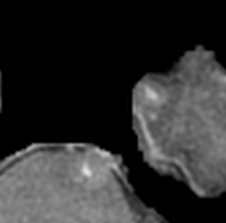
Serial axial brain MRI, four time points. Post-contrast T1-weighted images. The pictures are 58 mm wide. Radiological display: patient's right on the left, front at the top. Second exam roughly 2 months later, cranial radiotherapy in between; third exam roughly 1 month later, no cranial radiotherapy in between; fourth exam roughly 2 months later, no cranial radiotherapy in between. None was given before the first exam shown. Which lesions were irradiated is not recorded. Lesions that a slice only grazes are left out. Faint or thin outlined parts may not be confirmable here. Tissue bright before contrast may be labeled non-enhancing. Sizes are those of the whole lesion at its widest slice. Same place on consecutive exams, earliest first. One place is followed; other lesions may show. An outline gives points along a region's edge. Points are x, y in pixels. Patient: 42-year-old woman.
First exam: 6 × 4 mm, 0.08 mL, outline 147,86 152,87 164,97 165,101 157,107 145,103 143,101 143,90.
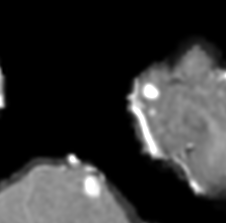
Second exam: 5 × 4 mm, 0.04 mL, outline 145,83 152,83 159,89 160,95 157,99 150,100 143,96.
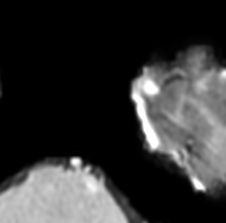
Third exam: 6 × 4 mm, 0.04 mL, outline 144,77 160,86 156,98 143,92.
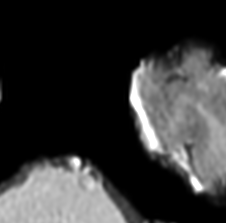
Fourth exam: no lesion outlined at this place.
- A metastasis in the left temporal lobe is followed.
- On the second exam, it measures 5 mm against 6 mm before (volume 0.08 to 0.04 mL).
- On the third exam, it shows no clear change in size (6 mm, previously 5 mm).
- On the fourth exam, it is no longer outlined (previously 6 mm).